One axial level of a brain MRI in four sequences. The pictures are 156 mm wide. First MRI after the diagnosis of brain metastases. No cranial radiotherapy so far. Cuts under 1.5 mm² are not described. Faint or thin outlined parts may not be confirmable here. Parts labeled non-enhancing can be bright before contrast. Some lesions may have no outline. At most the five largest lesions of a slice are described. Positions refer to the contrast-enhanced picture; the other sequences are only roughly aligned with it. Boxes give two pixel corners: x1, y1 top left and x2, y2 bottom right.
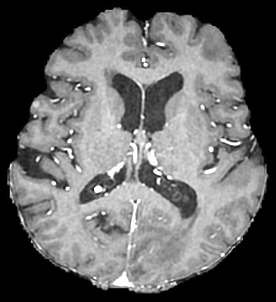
Contrast-enhanced T1-weighted image.
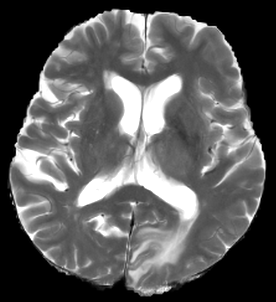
T2-weighted image.
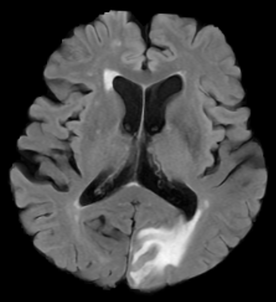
FLAIR image.
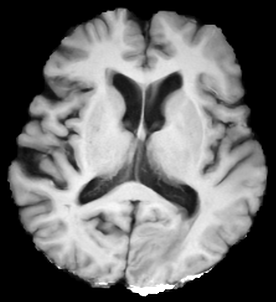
Unenhanced T1-weighted image.
- An enhancing metastasis in the right frontal lobe measures 5 × 5 mm. There is no edema around it at this level. Location in the picture: box x1=33 y1=100 x2=40 y2=108.
- A lesion, 5 mm, lies in the left parieto-occipital region. It is faint on this slice. T2/FLAIR-bright signal around it, in keeping with edema, spans 52 × 30 mm. Location in the picture: box x1=143 y1=263 x2=151 y2=268.